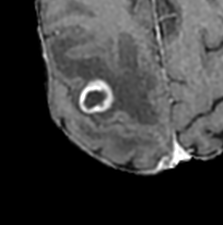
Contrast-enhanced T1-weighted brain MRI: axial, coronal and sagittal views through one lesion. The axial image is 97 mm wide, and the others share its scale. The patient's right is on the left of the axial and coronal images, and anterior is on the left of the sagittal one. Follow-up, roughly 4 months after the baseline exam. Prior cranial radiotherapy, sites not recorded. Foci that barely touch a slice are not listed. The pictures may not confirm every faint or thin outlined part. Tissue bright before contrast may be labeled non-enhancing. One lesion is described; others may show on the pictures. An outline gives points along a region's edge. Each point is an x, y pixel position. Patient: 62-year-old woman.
Axial: 17 × 16 mm, outline (92, 77) (105, 78) (116, 97) (101, 115) (86, 115) (77, 106) (79, 91).
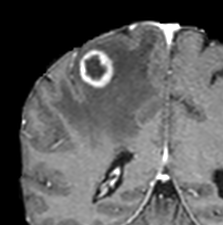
Coronal: 18 × 16 mm, outline (92, 48) (105, 51) (116, 67) (112, 83) (98, 91) (77, 76) (77, 61).
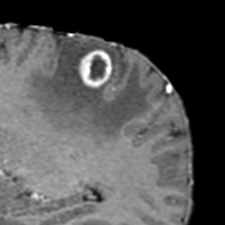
Sagittal: 18 × 16 mm, outline (95, 48) (110, 54) (115, 69) (110, 80) (92, 91) (79, 80) (77, 60).
The images show a metastasis in the right frontoparietal region. It measures 17 × 16 mm in the axial plane and 18 mm in total height, with a volume of 2.2 mL. The non-enhancing core makes up 21% of its volume.